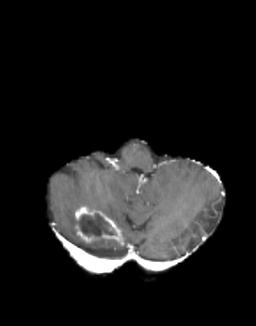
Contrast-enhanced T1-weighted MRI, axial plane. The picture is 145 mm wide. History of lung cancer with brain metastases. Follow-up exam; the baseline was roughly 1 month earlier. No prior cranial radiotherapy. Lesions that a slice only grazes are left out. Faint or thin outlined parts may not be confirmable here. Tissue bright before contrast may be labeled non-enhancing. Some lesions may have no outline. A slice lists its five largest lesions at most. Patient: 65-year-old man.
A resection cavity of 24 × 15 mm lies in the right cerebellar hemisphere. In the right cerebellar hemisphere there is enhancement along the surgical cavity, 34 mm long and up to 5 mm thick.